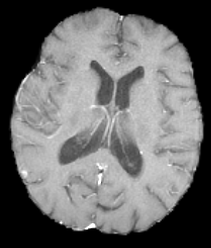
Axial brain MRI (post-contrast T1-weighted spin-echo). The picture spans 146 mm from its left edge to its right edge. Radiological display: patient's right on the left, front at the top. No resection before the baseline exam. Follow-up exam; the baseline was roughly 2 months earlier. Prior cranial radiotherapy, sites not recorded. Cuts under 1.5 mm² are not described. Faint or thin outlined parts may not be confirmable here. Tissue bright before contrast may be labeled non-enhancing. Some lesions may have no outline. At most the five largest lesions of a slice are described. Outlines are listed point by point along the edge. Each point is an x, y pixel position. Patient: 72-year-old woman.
Findings: There is an enhancing nodule in the right temporoparietal region, measuring 8 × 6 mm. Location in the picture: outline (21, 168) (28, 168) (26, 173) (28, 178) (24, 178) (23, 174) (20, 172).
Impression: Enhancing nodule in the right temporoparietal region.